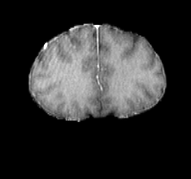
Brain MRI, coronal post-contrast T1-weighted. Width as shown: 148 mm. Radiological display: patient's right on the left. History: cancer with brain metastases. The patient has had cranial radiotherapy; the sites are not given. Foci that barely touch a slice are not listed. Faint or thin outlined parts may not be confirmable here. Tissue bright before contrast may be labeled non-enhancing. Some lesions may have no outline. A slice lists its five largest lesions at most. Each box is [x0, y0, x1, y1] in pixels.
Findings: Postoperative cavity in the right frontal lobe, 8 × 6 mm. Position: box [70, 37, 80, 44]. Enhancing tissue at the cavity margin, 5 × 3 mm in two parts, lies in the right frontal lobe. It is faint on this slice. Position: parts at box [70, 44, 72, 46] and box [73, 46, 76, 49].
Impression: Enhancement along the surgical cavity in the right frontal lobe.